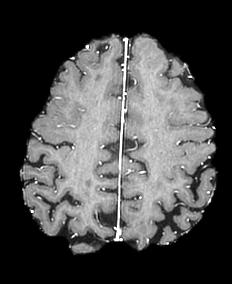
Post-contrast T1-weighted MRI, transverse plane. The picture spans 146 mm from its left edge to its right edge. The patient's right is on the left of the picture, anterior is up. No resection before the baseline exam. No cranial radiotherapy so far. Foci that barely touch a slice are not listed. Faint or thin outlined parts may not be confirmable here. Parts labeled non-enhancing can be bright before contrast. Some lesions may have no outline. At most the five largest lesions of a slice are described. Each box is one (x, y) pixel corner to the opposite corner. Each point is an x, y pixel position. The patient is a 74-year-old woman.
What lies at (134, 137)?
In the left cerebral hemisphere there is an enhancing metastasis, 4 mm.
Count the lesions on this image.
One: 4 mm in the left cerebral hemisphere.
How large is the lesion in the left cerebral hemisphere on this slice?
About 4 mm.